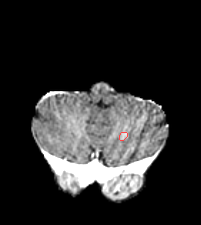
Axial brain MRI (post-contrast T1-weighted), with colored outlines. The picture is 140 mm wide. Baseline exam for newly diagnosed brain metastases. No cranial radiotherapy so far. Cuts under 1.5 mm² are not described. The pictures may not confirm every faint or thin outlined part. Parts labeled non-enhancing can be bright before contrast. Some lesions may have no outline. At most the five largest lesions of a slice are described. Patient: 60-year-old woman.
Red: tumor.
In the left cerebellar hemisphere there is a metastasis, 7 × 5 mm.